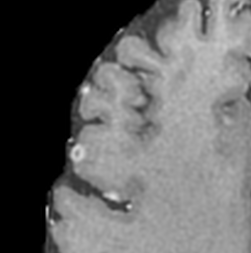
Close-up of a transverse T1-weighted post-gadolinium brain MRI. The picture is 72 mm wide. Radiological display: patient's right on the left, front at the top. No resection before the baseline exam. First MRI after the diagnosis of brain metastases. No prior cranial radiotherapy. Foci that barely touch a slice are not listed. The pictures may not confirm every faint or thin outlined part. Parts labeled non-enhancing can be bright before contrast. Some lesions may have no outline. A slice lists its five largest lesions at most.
- An enhancing lesion in the right frontal lobe measures 6 × 5 mm.
- There is an enhancing nodule in the right frontal region, measuring 2 mm.
- An enhancing metastasis, 4 mm, lies in the right frontal lobe.